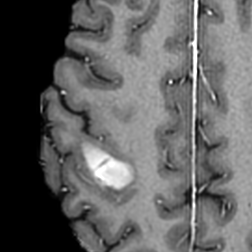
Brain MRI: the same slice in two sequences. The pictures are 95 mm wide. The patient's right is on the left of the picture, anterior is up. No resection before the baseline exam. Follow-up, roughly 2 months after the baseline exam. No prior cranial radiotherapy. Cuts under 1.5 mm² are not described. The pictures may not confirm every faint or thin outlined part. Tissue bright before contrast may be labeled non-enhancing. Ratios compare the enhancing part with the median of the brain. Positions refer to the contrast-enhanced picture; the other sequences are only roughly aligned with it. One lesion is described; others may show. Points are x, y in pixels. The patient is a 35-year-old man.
T1-weighted post-gadolinium image.
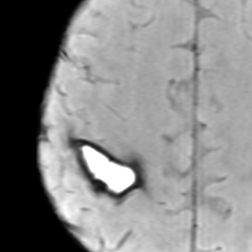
Susceptibility-weighted image.
- A lesion, 26 × 13 mm, lies in the right frontoparietal region. It has a part labeled non-enhancing. In the picture: (117, 177).